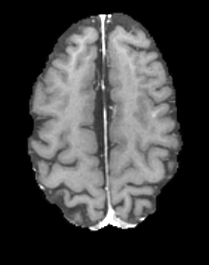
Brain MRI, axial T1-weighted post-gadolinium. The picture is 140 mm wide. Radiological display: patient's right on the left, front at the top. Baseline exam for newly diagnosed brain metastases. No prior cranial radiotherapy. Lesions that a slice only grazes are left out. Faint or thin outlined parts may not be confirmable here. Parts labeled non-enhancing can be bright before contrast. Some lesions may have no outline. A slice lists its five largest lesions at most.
An enhancing nodule, 5 mm, lies in the left frontal lobe.